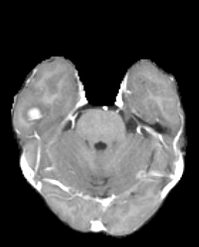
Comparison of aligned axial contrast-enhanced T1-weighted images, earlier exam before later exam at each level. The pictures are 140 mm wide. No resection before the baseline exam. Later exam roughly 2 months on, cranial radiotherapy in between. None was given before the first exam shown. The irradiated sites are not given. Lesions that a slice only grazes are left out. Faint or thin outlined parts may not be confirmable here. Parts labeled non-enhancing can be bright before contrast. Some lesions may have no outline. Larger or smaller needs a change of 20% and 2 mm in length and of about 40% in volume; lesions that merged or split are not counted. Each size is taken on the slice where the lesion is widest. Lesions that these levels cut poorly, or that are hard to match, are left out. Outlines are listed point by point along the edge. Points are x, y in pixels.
Level 1, earlier: lesion near the tentorium on the left, 10 mm.
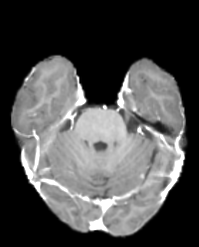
Level 1, later: the lesion near the tentorium on the left decreased from 10 to 4 mm (volume 0.19 to 0.03 mL).
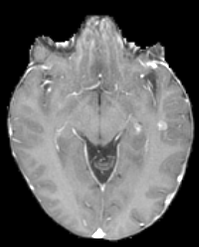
Level 2, earlier: lesion in the left temporal lobe, 8 mm, faint, outline (160, 120) (165, 120) (167, 123) (166, 130) (159, 130) (159, 128) (157, 127) (157, 122) (159, 122); lesion in the right occipital lobe, 6 mm, faint, outline (83, 219) (87, 222) (87, 227) (83, 225).
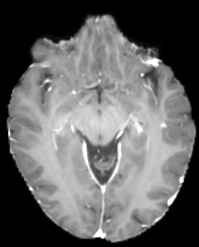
Level 2, later: the lesion in the left temporal lobe decreased from 8 to 6 mm, outline (160, 122) (166, 122) (167, 127) (166, 128) (160, 127); the lesion in the right occipital lobe has no outline now; it measured 6 mm.
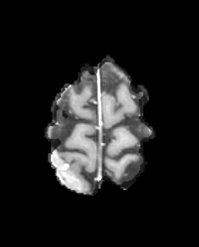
Level 3, earlier: lesion over the right frontoparietal region, 38 mm.
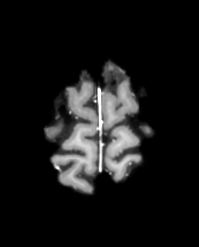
Level 3, later: the lesion over the right frontoparietal region has no outline now; it measured 38 mm.
Among the lesions described: two smaller and two no longer outlined.